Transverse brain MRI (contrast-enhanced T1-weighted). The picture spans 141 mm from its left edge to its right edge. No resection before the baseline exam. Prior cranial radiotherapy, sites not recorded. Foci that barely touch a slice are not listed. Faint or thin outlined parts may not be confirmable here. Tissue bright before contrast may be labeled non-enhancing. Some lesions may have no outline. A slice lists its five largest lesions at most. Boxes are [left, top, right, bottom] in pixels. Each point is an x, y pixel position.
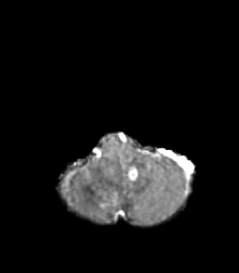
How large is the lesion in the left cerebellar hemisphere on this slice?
About 11 × 8 mm.
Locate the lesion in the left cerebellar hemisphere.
Box [127, 166, 139, 184].